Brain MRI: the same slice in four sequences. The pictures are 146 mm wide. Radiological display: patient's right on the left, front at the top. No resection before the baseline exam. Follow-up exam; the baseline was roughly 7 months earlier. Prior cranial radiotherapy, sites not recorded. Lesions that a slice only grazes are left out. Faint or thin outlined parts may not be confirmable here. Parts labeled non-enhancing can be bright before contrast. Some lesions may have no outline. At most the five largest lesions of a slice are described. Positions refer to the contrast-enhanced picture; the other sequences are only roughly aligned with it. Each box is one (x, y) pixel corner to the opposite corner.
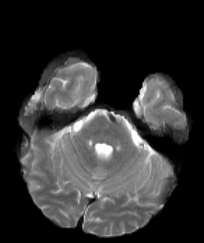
T2-weighted image.
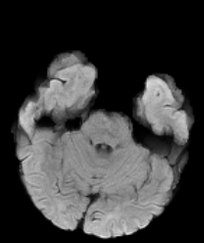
FLAIR image.
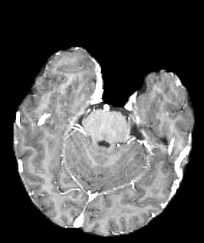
Contrast-enhanced T1-weighted image.
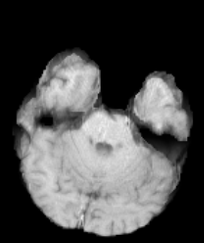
Unenhanced T1-weighted image.
A sheet-like enhancing lesion over the right temporal region measures 21 mm long and up to 3 mm thick. It barely stands out from the surrounding brain here. Location in the picture: box (14, 122) to (18, 151).